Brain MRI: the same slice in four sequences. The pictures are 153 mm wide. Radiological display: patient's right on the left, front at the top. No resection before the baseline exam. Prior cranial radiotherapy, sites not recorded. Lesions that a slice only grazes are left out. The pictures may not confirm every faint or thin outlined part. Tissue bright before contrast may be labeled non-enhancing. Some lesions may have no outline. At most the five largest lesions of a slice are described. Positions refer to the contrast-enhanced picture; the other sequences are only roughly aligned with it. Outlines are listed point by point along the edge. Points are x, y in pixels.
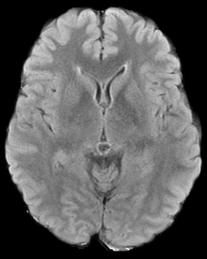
T2 FLAIR image.
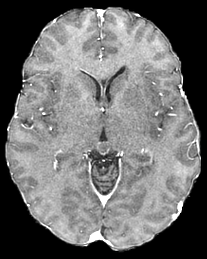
Post-contrast T1-weighted image.
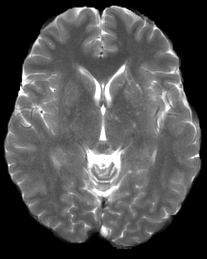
T2-weighted image.
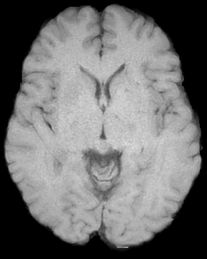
Pre-contrast T1-weighted image.
- A metastasis in the posterior fossa, near the midline measures 6 × 3 mm. No surrounding edema is seen on this slice. In the picture: outline 98,142 101,142 101,144 99,146 99,150 97,150 97,143.